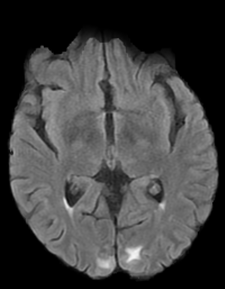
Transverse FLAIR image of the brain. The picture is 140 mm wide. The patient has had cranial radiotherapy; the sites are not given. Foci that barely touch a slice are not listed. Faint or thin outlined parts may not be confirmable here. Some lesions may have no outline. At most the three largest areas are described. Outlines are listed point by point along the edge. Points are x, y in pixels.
{"edema 1": "15 × 11 mm; outline 138,245 142,246 142,251 139,255 139,261 132,265 124,263 123,258 126,255 126,248 136,247", "edema 2": "11 × 10 mm in the paramedian occipital region; outline 110,257 112,258 109,262 108,265 111,268 111,271 98,267 98,259 105,259"}